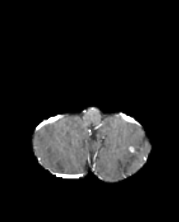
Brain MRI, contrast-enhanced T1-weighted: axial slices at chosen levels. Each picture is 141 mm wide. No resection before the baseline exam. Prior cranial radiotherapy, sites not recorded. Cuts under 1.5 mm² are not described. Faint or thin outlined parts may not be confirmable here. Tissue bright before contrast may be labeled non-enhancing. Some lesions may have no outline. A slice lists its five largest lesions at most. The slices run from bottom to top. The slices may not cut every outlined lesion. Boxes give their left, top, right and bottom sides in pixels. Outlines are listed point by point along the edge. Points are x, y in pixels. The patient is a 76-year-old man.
Slice 1: Enhancing metastasis in the left cerebellar hemisphere, 7 × 5 mm, box left=128, top=147, right=135, bottom=153.
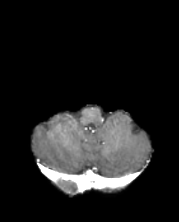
Slice 2: No metastasis recorded here.
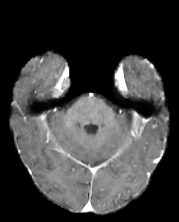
Slice 3: Faint lesion near the midline, 4 mm, box left=94, top=173, right=97, bottom=177; enhancing lesion in the left temporal lobe, 6 × 4 mm, box left=151, top=124, right=158, bottom=128.
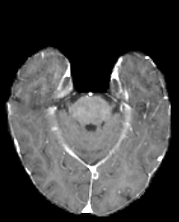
Slice 4: Metastasis near the midline, 8 × 8 mm, box left=92, top=171, right=100, bottom=180.
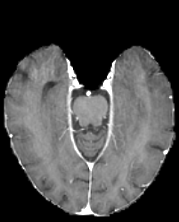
Slice 5: No metastasis recorded here.
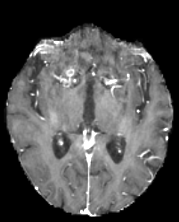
Slice 6: Enhancing nodule in the right cerebral hemisphere, 9 × 7 mm, box left=65, top=69, right=76, bottom=77.
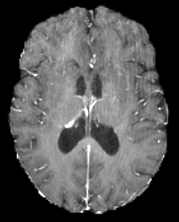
Slice 7: No metastasis recorded here.
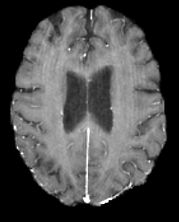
Slice 8: No lesion marked on this slice.
{"metastases": "4, total 0.52 mL", "largest by volume": "9 × 7 mm in the right cerebral hemisphere"}